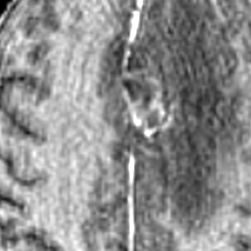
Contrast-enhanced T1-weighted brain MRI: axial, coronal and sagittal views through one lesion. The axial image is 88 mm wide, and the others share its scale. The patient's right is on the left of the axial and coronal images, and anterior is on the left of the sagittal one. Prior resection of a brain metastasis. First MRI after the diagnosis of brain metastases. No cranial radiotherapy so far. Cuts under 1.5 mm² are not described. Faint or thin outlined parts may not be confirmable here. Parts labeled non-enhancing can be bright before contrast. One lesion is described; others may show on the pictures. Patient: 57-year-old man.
Axial: 22 × 17 mm in three parts.
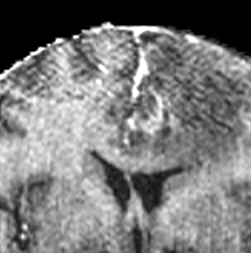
Coronal: 18 × 16 mm in three parts.
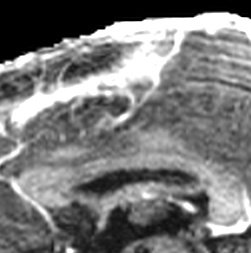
Sagittal: 24 × 12 mm in three parts.
The images show enhancement along the surgical cavity near the midline. It extends over 22 mm in the axial plane and 17 mm in height; volume 0.68 mL.